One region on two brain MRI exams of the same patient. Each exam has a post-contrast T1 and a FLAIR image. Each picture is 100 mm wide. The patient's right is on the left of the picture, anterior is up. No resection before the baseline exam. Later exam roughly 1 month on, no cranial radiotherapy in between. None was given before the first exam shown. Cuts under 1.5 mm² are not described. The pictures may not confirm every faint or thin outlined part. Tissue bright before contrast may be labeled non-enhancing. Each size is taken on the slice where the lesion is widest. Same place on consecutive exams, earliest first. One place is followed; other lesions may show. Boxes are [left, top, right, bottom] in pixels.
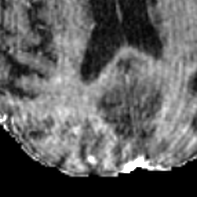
First exam: 13 × 7 mm, 0.26 mL, parts at box [87, 154, 97, 164] and box [102, 157, 112, 168].
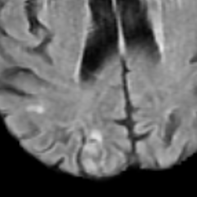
First exam, FLAIR: edema 14 × 10 mm at this level, 0.61 mL in all.
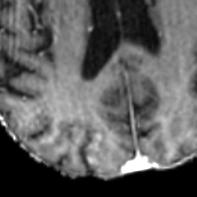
Second exam: 7 × 4 mm, 0.08 mL, box [87, 156, 97, 164].
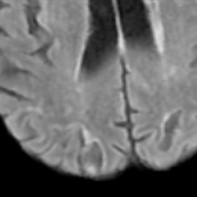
Second exam, FLAIR: no edema outlined at this level.
Target: a metastasis in the right parieto-occipital region. On the second exam, it decreased from 13 to 7 mm (volume 0.26 to 0.08 mL). Over the same time the edema decreased from 0.61 to 0.08 mL.